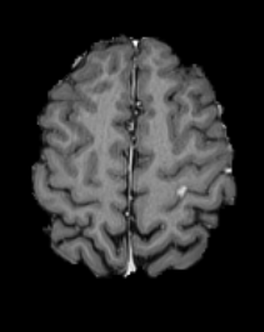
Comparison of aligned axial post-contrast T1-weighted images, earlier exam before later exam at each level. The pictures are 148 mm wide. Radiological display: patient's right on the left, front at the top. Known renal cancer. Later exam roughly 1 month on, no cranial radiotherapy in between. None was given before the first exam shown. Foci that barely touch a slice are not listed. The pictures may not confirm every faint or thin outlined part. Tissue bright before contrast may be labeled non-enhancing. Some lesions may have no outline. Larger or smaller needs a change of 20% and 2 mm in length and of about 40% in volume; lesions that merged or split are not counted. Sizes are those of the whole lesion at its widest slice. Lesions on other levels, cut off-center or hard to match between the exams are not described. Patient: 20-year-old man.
Level 1, earlier: lesion in the left frontoparietal region, 9 mm.
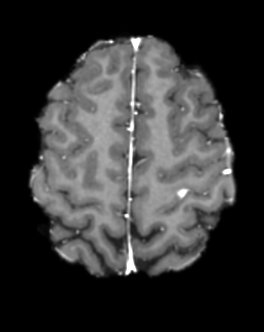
Level 1, later: the lesion in the left frontoparietal region measures 9 mm, previously 9 mm (volume 0.21 to 0.27 mL).
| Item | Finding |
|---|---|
| Outlined metastases | 1 earlier, 1 later |
| Their volume | 0.21 to 0.27 mL |